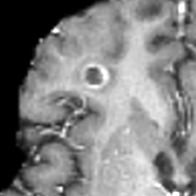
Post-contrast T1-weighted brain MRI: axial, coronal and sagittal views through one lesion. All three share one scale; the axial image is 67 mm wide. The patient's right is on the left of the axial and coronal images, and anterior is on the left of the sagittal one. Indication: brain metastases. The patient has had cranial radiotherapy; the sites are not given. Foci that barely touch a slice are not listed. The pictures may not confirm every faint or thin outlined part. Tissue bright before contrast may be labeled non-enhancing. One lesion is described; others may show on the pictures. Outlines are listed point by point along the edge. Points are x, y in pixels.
Axial: 11 × 10 mm, outline (91, 62) (103, 65) (109, 71) (109, 82) (96, 91) (85, 87) (81, 79) (83, 65).
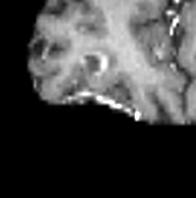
Coronal: 10 × 9 mm, outline (86, 52) (102, 52) (109, 61) (109, 68) (102, 77) (92, 77) (85, 72) (81, 61).
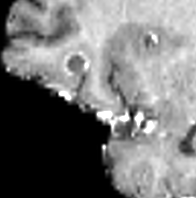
Sagittal: 10 × 10 mm, faint, outline (70, 52) (84, 52) (91, 61) (91, 68) (76, 77) (66, 77) (62, 71) (62, 62).
{"lesion": "centrally non-enhancing metastasis in the right frontal lobe", "size": "11 × 10 mm axial, 8 mm high, 0.43 mL", "non-enhancing core": "32%"}